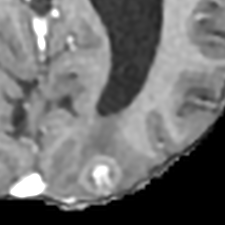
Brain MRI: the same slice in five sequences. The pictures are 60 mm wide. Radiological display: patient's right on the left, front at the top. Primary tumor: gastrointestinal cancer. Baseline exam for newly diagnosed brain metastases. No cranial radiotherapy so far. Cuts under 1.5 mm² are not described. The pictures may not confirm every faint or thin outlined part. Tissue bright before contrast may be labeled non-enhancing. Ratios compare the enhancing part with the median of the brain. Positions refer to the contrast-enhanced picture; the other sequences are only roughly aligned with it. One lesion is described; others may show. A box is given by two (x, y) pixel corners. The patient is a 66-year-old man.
Post-contrast T1-weighted image.
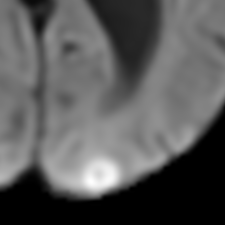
Diffusion-weighted image.
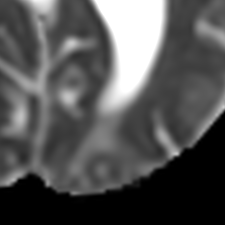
ADC map.
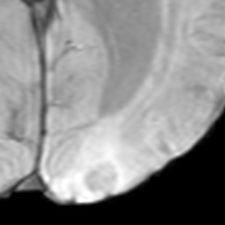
Susceptibility-weighted image.
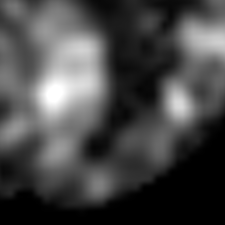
Arterial spin labeling perfusion image.
A metastasis in the left occipital lobe measures 13 × 13 mm. In the picture: box (77, 153)-(122, 198). The ADC of the enhancing part is about 1.0 times that of brain. There is no marked susceptibility signal loss in it. The ASL signal of the enhancing part is about 1.2 times that of brain.